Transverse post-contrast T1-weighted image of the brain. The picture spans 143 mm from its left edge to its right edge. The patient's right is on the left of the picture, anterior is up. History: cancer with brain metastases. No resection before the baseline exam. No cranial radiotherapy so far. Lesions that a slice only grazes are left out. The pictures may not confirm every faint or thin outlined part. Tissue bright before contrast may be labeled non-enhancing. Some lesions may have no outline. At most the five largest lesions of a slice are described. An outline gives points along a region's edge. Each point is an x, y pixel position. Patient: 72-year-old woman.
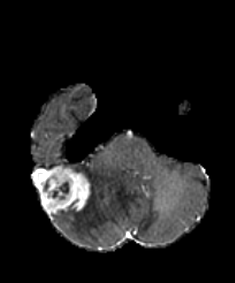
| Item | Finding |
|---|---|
| Lesion 1 | enhancing mass near the tentorium on the right, 32 × 32 mm, partly non-enhancing; outline 55,166 69,167 89,179 89,200 80,212 63,211 55,215 46,211 40,199 40,181 |